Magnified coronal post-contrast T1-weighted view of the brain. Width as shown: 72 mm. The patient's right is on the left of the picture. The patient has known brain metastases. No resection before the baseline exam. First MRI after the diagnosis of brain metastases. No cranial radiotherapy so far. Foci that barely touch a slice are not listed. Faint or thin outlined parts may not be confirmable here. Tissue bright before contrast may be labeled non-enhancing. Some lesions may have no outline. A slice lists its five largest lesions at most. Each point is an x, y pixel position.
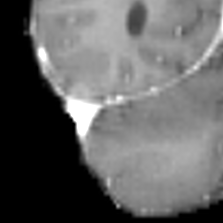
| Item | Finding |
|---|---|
| Lesion 1 | lesion in the right temporal lobe, 10 × 8 mm, faint; (79, 92) |